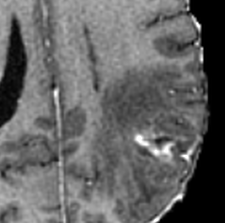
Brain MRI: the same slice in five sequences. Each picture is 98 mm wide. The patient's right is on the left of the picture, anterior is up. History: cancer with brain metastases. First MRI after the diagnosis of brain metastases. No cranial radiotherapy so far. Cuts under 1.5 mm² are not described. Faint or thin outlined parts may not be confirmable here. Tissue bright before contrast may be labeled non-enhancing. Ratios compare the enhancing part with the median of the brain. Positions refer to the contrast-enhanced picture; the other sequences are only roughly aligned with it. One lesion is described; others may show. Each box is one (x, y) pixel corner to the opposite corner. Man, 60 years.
T1-weighted post-gadolinium image.
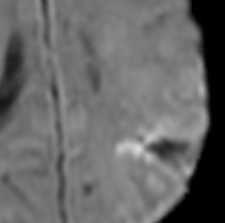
Diffusion-weighted image.
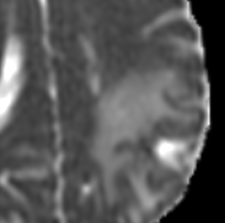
ADC map.
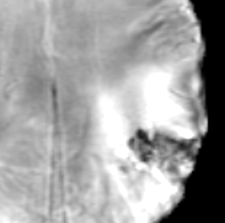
Susceptibility-weighted image.
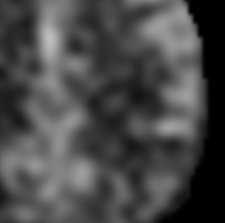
ASL perfusion image.
Findings: Enhancing tissue at the cavity margin, 20 mm long and up to 8 mm thick, lies in the left parietal lobe. Location in the picture: box (134, 130) to (176, 163). The ADC of the enhancing part is about 1.2 times that of brain. The ASL signal of the enhancing part is about 0.8 times that of brain.